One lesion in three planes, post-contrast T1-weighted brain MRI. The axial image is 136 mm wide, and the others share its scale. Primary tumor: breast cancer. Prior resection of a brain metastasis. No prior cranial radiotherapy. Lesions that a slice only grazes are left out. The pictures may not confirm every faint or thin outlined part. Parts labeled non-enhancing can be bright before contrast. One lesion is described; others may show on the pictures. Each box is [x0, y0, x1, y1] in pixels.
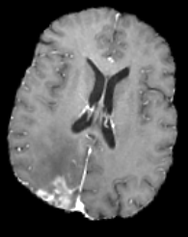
Axial: 28 × 23 mm, box [36, 176, 74, 207].
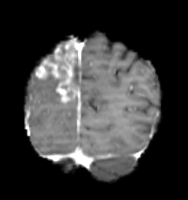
Coronal: 42 × 32 mm in two parts, parts at box [36, 48, 78, 103] and box [65, 45, 68, 49].
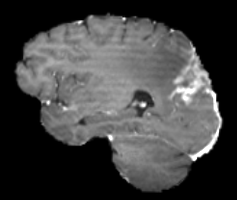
Sagittal: 41 × 30 mm, box [168, 49, 212, 104].
- The images show enhancing tissue at the cavity margin in the right parieto-occipital region.
- It extends over 28 mm in the axial plane and 43 mm in height; volume 7.7 mL.